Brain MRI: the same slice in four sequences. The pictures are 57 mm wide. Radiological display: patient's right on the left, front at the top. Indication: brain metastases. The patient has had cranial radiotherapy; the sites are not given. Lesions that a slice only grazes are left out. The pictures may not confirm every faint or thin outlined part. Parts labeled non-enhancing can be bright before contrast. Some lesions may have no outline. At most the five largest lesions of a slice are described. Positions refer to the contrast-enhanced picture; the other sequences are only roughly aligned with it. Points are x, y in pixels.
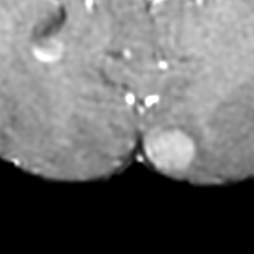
Post-contrast T1-weighted image.
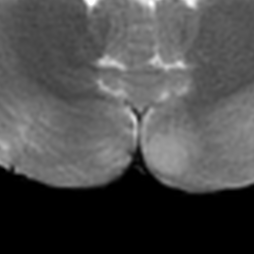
T2-weighted image.
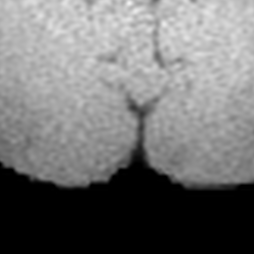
Pre-contrast T1-weighted image.
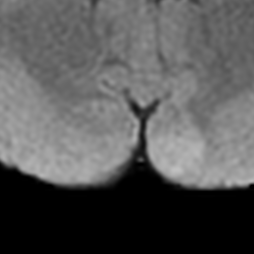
FLAIR image.
- A metastasis in the left medial cerebellum measures 12 × 10 mm. In the picture: (169, 150).